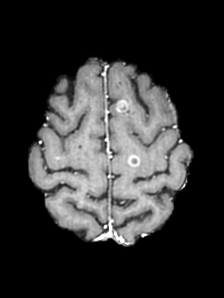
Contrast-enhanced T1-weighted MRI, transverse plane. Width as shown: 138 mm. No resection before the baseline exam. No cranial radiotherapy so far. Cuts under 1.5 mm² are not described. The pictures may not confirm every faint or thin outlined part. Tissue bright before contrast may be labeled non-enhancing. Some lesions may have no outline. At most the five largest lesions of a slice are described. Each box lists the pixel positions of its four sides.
Findings: Four metastases lie at this level. An enhancing nodule in the right frontoparietal region measures 3 mm. Location in the picture: box left=56, top=157, right=60, bottom=160. An enhancing nodule in the right parietal lobe measures 4 mm. In the picture: box left=78, top=200, right=84, bottom=204. An enhancing metastasis, 9 × 8 mm, lies in the left frontal lobe. A non-enhancing core lies within it. In the picture: box left=116, top=99, right=128, bottom=112. A metastasis, 10 × 8 mm, lies in the left frontoparietal region. Its center does not enhance. In the picture: box left=127, top=154, right=141, bottom=168.
Impression: Multiple brain metastases.